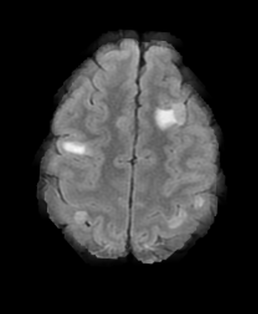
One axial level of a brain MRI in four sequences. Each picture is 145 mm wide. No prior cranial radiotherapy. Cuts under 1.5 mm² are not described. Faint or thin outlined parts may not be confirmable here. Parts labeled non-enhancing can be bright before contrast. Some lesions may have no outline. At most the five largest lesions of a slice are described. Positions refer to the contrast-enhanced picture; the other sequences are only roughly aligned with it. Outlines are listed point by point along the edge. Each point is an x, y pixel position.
FLAIR image.
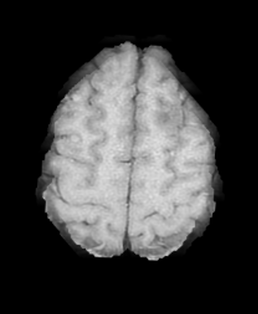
Pre-contrast T1-weighted image.
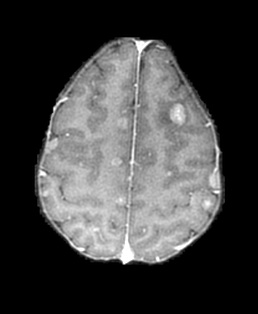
T1-weighted post-gadolinium image.
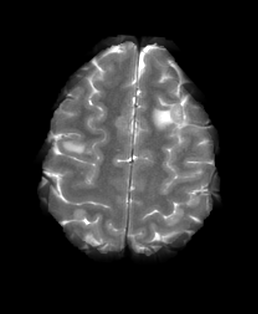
T2-weighted image.
Findings: There is a lesion in the right cerebral hemisphere, measuring 6 × 6 mm. It barely stands out from the surrounding brain here. There is no edema around it at this level. Position: outline (116, 157) (119, 157) (123, 161) (123, 163) (118, 167) (114, 165) (112, 165) (112, 160). A lesion in the right frontal lobe measures 8 × 7 mm. It is faint on this slice. In the picture: outline (123, 117) (128, 118) (128, 129) (121, 129) (117, 126) (117, 119). In the left frontal lobe there is an enhancing metastasis, 14 × 9 mm. Bright T2/FLAIR signal (edema) of 18 × 15 mm surrounds it. In the picture: outline (178, 102) (185, 108) (185, 123) (181, 126) (170, 119) (170, 110). A metastasis, 6 × 6 mm, lies in the left frontoparietal region. Position: outline (204, 200) (211, 200) (212, 206) (210, 209) (204, 209) (202, 204). There is an enhancing lesion in the left frontoparietal region, measuring 10 × 8 mm. Position: outline (213, 172) (220, 174) (220, 188) (218, 189) (213, 189) (209, 185) (209, 176).
Impression: Multiple brain metastases.